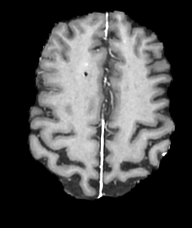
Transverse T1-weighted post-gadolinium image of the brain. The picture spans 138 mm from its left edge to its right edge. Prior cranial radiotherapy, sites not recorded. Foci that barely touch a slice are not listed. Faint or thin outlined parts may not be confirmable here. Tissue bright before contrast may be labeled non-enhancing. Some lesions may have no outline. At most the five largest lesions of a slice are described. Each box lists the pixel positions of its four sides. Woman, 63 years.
A faint lesion, 3 mm, lies in the right frontal lobe. Position: box left=85, top=62, right=88, bottom=66.